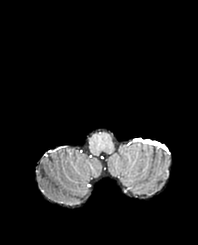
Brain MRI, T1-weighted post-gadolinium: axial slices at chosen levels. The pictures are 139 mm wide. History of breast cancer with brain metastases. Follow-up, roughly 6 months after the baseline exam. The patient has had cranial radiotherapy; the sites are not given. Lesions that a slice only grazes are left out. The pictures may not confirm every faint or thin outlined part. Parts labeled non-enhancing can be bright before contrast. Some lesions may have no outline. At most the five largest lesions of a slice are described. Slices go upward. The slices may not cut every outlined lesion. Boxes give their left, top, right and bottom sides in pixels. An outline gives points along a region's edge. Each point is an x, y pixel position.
Slice 1: No metastasis recorded here.
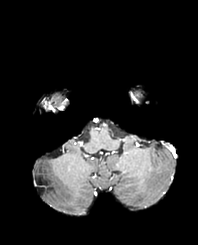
Slice 2: Enhancing lesion in the left medial cerebellum, 2 mm, box left=116, top=164, right=119, bottom=166.
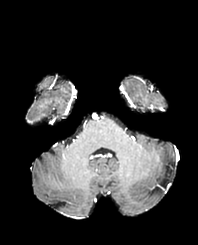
Slice 3: Poorly enhancing lesion in the right cerebellar hemisphere, 3 mm, box left=48, top=191, right=51, bottom=195.
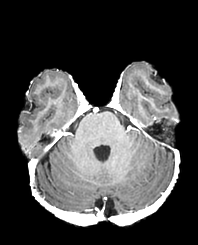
Slice 4: No metastasis is outlined at this level.
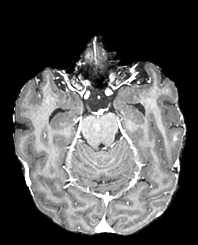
Slice 5: Metastasis in the left temporal lobe, 3 mm, box left=173, top=137, right=177, bottom=141.
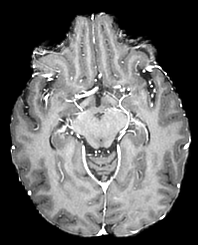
Slice 6: Faint lesion near the tentorium on the left, 4 mm, box left=114, top=196, right=119, bottom=201.
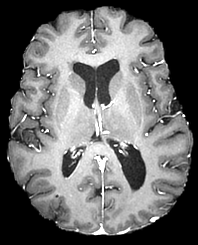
Slice 7: Poorly enhancing lesion in the right parieto-occipital region, 2 mm, box left=58, top=194, right=60, bottom=196.
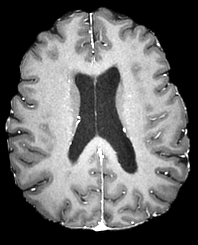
Slice 8: Faint lesion in the right frontal lobe, 2 mm, box left=68, top=67, right=71, bottom=69.
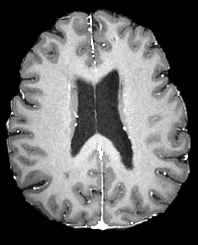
Slice 9: Faint lesion in the left frontal lobe, 2 mm, box left=116, top=38, right=118, bottom=40.
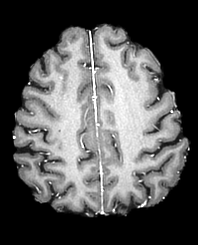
Slice 10: Metastasis in the right frontal lobe, 2 mm, box left=60, top=77, right=63, bottom=79.
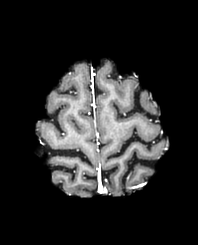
Slice 11: No metastasis is outlined at this level.
The exam shows eight outlined metastases, 0.06 mL in all. The largest by volume lies near the tentorium on the left and measures 4 mm.